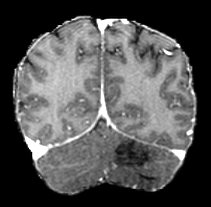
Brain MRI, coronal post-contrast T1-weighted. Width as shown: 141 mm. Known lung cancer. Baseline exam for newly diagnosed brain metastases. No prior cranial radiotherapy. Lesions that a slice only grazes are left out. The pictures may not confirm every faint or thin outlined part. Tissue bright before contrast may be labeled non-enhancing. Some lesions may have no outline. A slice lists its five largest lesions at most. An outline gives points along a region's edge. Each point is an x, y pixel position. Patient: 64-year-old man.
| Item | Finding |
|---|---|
| Cavity | in the left cerebellar hemisphere, 25 × 20 mm; outline (128, 141) (136, 142) (134, 145) (138, 150) (148, 151) (147, 153) (149, 154) (150, 161) (146, 163) (146, 166) (116, 166) (115, 160) (118, 157) (115, 153) (116, 146) (119, 145) (120, 142) (125, 143) |